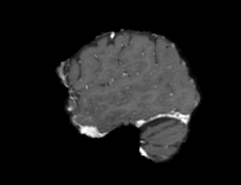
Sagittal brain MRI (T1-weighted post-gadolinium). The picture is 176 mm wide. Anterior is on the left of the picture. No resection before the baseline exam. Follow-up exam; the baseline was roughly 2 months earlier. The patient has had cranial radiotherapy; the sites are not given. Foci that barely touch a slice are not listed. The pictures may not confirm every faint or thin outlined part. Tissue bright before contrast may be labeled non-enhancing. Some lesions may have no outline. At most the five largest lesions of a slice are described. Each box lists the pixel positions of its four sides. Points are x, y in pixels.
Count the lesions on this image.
One: 24 mm long and up to 7 mm thick over the left temporal region.
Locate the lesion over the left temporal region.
Box left=75, top=124, right=106, bottom=138.